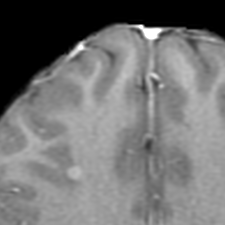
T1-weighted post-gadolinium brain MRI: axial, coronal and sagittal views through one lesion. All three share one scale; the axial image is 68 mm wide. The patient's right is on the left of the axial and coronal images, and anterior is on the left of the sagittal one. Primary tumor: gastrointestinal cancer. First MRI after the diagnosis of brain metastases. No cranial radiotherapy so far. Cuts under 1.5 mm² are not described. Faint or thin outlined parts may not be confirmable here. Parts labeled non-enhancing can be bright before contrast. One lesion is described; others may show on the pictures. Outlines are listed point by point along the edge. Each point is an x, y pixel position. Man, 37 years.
Axial: 7 × 5 mm, faint, outline 73,165 80,166 85,171 84,178 79,182 68,180 64,174 65,168.
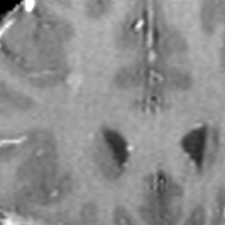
Coronal: 6 × 6 mm, faint, outline 69,71 80,71 86,84 76,90 67,87 64,79.
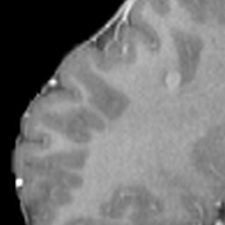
Sagittal: 6 × 6 mm, faint, outline 169,71 179,71 182,74 182,84 173,90 168,89 165,83 166,73.
- The images show an enhancing nodule in the right frontal lobe.
- Overall size: 7 × 5 mm axially, 6 mm craniocaudally; volume 0.09 mL.